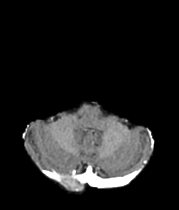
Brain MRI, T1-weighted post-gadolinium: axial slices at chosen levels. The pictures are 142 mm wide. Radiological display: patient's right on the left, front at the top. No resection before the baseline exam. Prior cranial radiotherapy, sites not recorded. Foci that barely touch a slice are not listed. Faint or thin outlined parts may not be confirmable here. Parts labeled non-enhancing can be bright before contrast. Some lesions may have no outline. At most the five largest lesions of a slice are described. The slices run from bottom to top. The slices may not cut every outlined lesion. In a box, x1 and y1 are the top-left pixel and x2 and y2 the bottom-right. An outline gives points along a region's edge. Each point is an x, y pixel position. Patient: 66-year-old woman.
Slice 1: No metastasis recorded here.
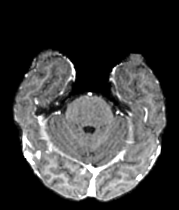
Slice 2: No metastasis recorded here.
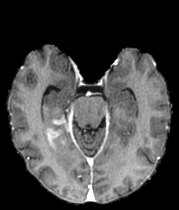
Slice 3: No metastasis is outlined at this level.
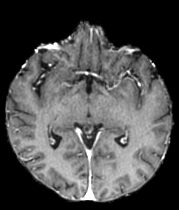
Slice 4: No metastasis is outlined at this level.
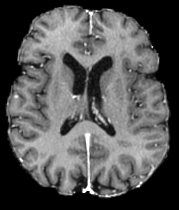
Slice 5: Enhancing metastasis in the right frontoparietal region, 4 mm, box x1=14 y1=94 x2=19 y2=99.
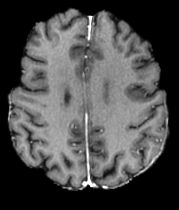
Slice 6: Poorly enhancing lesion in the left frontoparietal region, 3 mm, box x1=144 y1=117 x2=148 y2=119.
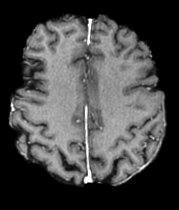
Slice 7: Metastasis in the right frontal lobe, 3 mm, box x1=27 y1=90 x2=30 y2=93.
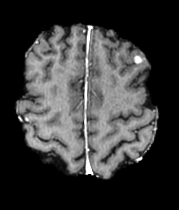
Slice 8: Metastasis in the right frontoparietal region, 5 mm, box x1=25 y1=117 x2=29 y2=122.
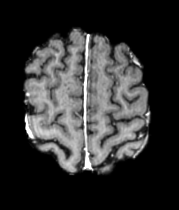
Slice 9: Enhancing lesion in the right frontal region, 4 mm, box x1=25 y1=92 x2=30 y2=96.
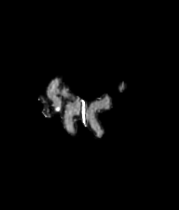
Slice 10: Metastasis in the right frontal region, 4 mm, box x1=56 y1=107 x2=60 y2=111.
- The exam shows six outlined metastases, 0.15 mL in all.
- The largest by volume, 4 mm, is in the right frontal region.